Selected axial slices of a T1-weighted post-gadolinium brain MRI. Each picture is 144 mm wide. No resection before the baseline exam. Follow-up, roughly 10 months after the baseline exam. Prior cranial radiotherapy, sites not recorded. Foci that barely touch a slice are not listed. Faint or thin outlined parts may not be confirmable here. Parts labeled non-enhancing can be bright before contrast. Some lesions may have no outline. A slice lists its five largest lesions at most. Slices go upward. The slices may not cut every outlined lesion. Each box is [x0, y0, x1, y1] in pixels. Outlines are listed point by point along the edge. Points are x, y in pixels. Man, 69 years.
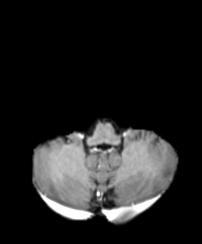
Slice 1: No metastasis is outlined at this level.
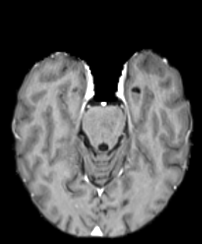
Slice 2: No lesion marked on this slice.
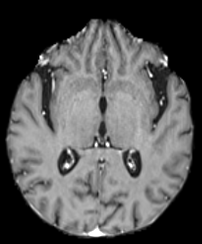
Slice 3: No metastasis recorded here.
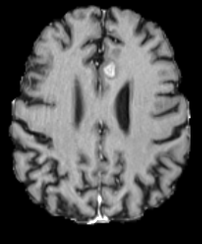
Slice 4: Metastasis in the left frontal lobe, 11 × 9 mm, (109, 70).
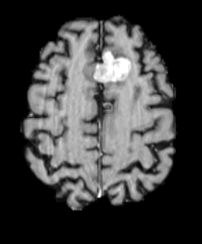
Slice 5: Lesion in the left frontal lobe, 32 × 24 mm, (112, 69).
Outlined metastases on these slices: one. The largest by volume, 32 × 24 mm, is in the left frontal lobe.